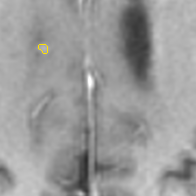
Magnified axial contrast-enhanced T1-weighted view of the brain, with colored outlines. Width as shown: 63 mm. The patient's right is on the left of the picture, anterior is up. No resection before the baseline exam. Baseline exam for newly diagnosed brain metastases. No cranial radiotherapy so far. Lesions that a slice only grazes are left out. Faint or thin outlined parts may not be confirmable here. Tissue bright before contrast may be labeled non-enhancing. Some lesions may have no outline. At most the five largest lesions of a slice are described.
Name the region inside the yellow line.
A poorly enhancing lesion, 4 mm, lies in the right frontal lobe.